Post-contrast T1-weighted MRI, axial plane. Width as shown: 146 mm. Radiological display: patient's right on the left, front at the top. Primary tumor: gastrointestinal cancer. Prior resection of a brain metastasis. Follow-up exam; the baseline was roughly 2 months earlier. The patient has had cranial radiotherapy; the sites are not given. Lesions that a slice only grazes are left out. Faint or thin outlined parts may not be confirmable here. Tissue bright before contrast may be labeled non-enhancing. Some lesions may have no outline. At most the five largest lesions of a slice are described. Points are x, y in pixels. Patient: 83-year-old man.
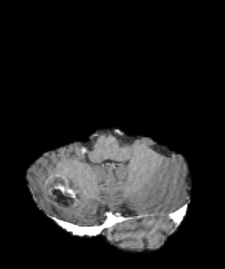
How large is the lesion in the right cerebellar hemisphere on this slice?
About 23 mm long and up to 4 mm thick.
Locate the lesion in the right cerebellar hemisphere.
(50, 179).
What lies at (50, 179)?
In the right cerebellar hemisphere there is enhancing tissue at the cavity margin, 23 mm long and up to 4 mm thick.